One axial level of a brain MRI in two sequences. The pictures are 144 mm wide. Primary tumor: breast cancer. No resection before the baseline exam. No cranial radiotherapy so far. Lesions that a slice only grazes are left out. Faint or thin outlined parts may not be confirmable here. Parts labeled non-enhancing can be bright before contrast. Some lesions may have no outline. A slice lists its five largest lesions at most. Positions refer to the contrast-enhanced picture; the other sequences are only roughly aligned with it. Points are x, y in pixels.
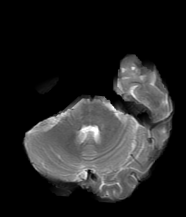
T2-weighted image.
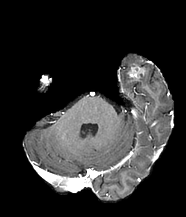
Post-contrast T1-weighted image.
Findings: A metastatic lesion in the left temporal lobe measures 15 × 14 mm. It is partly non-enhancing. Bright T2/FLAIR signal (edema) of 8 × 5 mm is outlined beside it. Location in the picture: (136, 72).
Impression: Metastasis in the left temporal lobe.